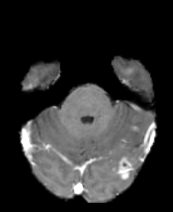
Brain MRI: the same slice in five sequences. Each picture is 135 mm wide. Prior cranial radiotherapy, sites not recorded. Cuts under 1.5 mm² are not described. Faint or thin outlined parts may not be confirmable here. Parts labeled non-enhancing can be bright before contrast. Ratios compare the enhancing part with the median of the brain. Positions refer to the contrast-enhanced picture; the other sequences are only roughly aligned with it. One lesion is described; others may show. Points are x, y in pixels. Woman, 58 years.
Post-contrast T1-weighted image.
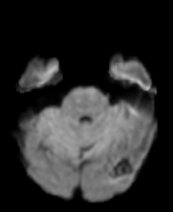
Diffusion-weighted image.
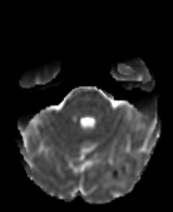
ADC map.
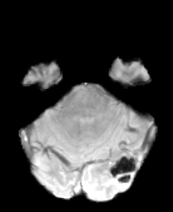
Susceptibility-weighted image.
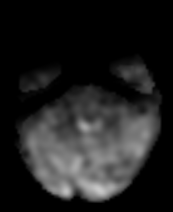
ASL perfusion image.
An enhancing metastasis, 22 × 17 mm in two parts, lies near the tentorium on the left. It has a part labeled non-enhancing. Position: parts at (113, 170) and (125, 165). The ADC of the enhancing part is about 1.2 times that of brain. The ASL signal of the enhancing part is about 0.9 times that of brain.